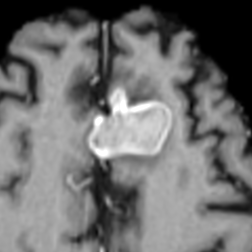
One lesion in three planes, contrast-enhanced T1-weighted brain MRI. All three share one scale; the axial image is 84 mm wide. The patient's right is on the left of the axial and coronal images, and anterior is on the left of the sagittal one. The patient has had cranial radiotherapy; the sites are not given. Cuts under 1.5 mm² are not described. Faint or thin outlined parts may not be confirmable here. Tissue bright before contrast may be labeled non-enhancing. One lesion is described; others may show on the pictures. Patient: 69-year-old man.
Axial: 30 × 26 mm.
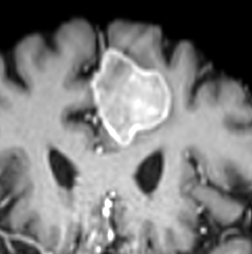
Coronal: 34 × 27 mm.
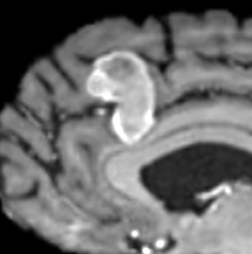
Sagittal: 32 × 24 mm.
There is a lesion in the left frontal lobe. Overall size: 30 × 26 mm axially, 34 mm craniocaudally; volume 8.3 mL. The part labeled non-enhancing makes up 64% of its volume.